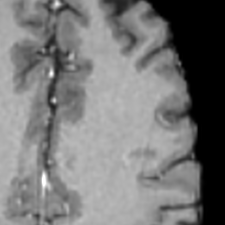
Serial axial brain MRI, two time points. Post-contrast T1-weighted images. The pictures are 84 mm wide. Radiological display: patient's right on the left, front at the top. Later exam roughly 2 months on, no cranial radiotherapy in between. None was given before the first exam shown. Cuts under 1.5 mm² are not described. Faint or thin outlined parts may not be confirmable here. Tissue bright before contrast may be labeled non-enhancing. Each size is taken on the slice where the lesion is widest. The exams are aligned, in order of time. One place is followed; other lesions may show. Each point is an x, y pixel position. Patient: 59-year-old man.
First exam: no lesion outlined at this place.
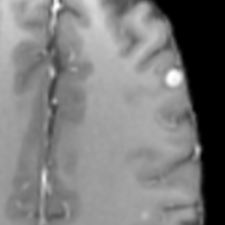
Second exam: 8 × 7 mm, 0.20 mL, (175, 78).
{"lesion": "metastasis in the left frontal lobe", "second exam": "is new, measuring 8 mm"}